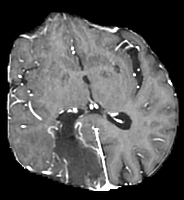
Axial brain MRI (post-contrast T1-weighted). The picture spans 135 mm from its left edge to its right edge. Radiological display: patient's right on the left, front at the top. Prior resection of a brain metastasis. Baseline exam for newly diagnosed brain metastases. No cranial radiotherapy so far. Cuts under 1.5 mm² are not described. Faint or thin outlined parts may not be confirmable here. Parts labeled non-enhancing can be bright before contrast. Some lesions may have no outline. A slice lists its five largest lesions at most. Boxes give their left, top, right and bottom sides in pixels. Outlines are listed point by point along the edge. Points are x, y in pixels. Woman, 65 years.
Postoperative cavity in the right parieto-occipital region, 54 × 33 mm. Position: box left=50, top=123, right=102, bottom=188. Enhancing tissue at the cavity margin in the right frontoparietal region measures 13 mm long and up to 3 mm thick. Location in the picture: outline (57, 121) (59, 123) (56, 125) (58, 131) (54, 128) (53, 128) (50, 131) (55, 134) (55, 137) (52, 137) (47, 133) (47, 129) (55, 124). There is enhancing tissue at the cavity margin in the right cerebral hemisphere, measuring 12 mm long and up to 3 mm thick. Position: outline (77, 122) (82, 123) (82, 126) (81, 127) (80, 130) (83, 133) (83, 137) (80, 136) (79, 132) (78, 131) (79, 127) (78, 126) (77, 128) (74, 128) (75, 126) (75, 124).